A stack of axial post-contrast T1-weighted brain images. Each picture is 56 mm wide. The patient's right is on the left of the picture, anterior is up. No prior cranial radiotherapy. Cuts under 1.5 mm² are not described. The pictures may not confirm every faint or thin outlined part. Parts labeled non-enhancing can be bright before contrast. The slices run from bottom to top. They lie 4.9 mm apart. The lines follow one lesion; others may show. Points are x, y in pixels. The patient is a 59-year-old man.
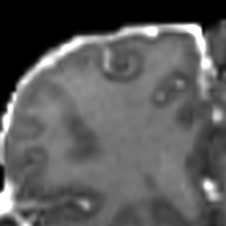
Slice 1: the lesion has no outline here.
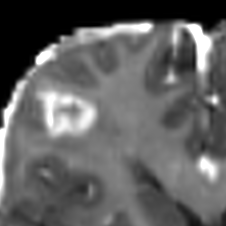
Slice 2: 17 × 13 mm, (64, 113).
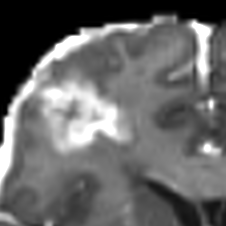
Slice 3: 27 × 20 mm in two parts, parts at (43, 91) and (112, 125).
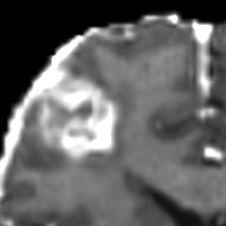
Slice 4: 24 × 20 mm in four parts, largest parts at (42, 118) and (64, 70) and (104, 143).
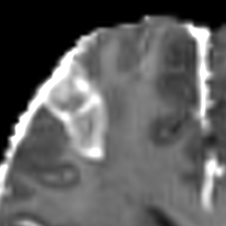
Slice 5: 24 mm long and up to 3 mm thick, (96, 153).
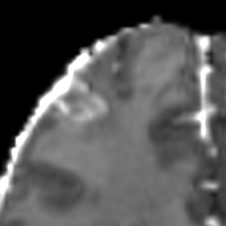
Slice 6: 13 × 12 mm, (79, 120).
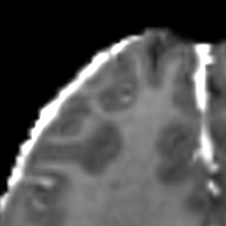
Slice 7: 3 mm, faint, (94, 105).
{"lesion": "enhancing tissue at the cavity margin in the right frontal lobe", "size": "27 mm in the axial plane and 28 mm in height, 2.5 mL"}